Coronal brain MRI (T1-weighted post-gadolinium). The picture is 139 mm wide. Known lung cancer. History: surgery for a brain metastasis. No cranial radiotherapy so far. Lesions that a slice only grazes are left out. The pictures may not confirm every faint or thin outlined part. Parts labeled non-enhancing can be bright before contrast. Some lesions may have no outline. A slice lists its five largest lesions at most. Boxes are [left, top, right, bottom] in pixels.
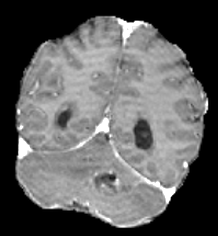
- Postoperative cavity in the left cerebellar hemisphere, 18 × 13 mm. Position: box [94, 174, 118, 192].
- There is enhancing tissue at the cavity margin in the left medial cerebellum, measuring 12 × 6 mm in three parts. Its enhancement is faint at this level. Location in the picture: parts at box [89, 178, 94, 182] and box [93, 185, 95, 188] and box [100, 184, 106, 186].
- There is enhancement along the surgical cavity in the left cerebellar hemisphere, measuring 5 mm. Location in the picture: box [114, 179, 118, 186].